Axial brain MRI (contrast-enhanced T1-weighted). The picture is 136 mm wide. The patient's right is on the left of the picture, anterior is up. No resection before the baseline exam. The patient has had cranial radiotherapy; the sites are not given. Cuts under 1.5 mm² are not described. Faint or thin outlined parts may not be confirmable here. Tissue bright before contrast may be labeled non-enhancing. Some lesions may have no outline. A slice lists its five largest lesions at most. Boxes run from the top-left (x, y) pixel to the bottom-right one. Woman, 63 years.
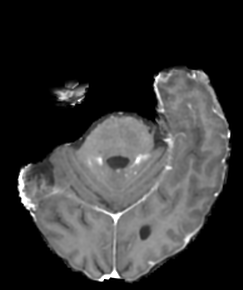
This slice shows three metastases. In the right cerebellar hemisphere there is an enhancing metastasis, 9 × 6 mm. Position: box (87, 156) to (103, 165). A metastasis, 13 × 5 mm in two parts, lies in the left posterior fossa. Location in the picture: parts at box (134, 154) to (148, 165) and box (134, 171) to (137, 174). A thin, surface-based enhancing metastasis over the left parieto-occipital region measures 4 mm. Position: box (184, 238) to (189, 245).